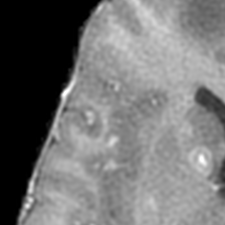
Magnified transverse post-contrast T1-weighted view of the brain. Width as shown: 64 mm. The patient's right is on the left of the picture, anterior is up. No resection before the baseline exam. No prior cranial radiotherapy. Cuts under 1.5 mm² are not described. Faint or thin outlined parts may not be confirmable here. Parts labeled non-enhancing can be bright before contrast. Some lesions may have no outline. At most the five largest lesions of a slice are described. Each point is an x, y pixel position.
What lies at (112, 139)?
In the right fronto-insular region there is an enhancing metastasis, 4 mm.